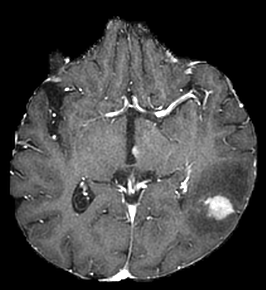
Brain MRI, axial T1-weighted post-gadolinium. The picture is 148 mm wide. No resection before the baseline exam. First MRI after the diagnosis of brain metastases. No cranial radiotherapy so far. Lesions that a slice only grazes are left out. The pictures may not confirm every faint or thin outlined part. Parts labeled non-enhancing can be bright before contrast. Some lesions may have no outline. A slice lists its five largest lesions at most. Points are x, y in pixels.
This slice shows two metastases. A metastatic lesion, 5 × 4 mm, lies near the midline. In the picture: (135, 151). There is a metastatic lesion in the left temporoparietal region, measuring 18 × 15 mm. Position: (218, 206).